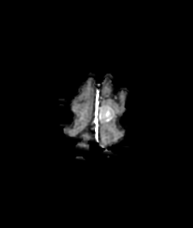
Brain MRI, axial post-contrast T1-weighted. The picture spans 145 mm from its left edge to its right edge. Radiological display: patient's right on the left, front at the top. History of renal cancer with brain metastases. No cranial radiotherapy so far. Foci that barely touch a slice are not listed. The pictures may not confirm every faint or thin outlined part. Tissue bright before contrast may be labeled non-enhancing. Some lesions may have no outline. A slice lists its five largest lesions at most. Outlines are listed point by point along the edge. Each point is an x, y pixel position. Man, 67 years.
- A metastasis, 14 × 13 mm, lies in the left frontal lobe. Location in the picture: outline 101,105 108,105 114,109 115,115 112,121 101,123 99,120 99,112.